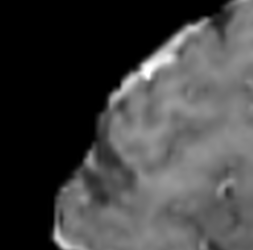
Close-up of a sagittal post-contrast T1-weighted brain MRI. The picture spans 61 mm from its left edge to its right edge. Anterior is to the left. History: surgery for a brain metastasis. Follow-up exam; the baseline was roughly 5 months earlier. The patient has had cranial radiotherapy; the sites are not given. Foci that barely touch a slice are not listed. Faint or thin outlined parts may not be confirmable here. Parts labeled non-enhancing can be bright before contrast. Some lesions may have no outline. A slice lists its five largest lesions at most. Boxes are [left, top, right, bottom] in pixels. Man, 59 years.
Findings: Postoperative cavity in the right frontal lobe, 19 × 14 mm. Position: box [73, 130, 133, 208].
Impression: Surgical cavity.